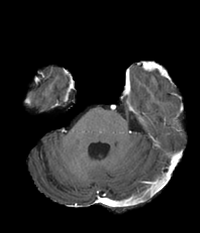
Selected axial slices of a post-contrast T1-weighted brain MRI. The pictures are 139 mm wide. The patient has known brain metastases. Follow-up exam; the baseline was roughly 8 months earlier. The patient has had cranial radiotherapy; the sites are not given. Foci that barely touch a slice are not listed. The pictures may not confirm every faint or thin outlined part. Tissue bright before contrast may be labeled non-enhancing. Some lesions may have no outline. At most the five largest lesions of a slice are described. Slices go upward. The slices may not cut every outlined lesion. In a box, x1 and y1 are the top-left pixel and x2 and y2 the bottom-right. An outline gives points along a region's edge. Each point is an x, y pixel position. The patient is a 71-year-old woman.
Slice 1: Thin, surface-based enhancing metastasis over the left frontotemporal region, 37 mm from end to end in two parts, parts at box x1=122 y1=68 x2=130 y2=97 and outline 147,61 153,61 163,66 172,80 170,81 166,77 162,76 157,69 151,73 144,71 142,68 142,62.
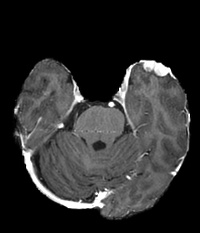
Slice 2: Sheet-like enhancing lesion over the left frontotemporal region, 47 mm from end to end in three parts, parts at box x1=113 y1=91 x2=126 y2=102 and outline 133,63 136,63 136,65 131,69 131,73 129,77 129,80 126,81 125,80 125,76 126,75 126,70 and box x1=140 y1=61 x2=177 y2=80.
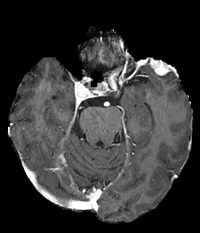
Slice 3: Sheet-like enhancing lesion over the right frontotemporal region, 24 × 13 mm, box x1=75 y1=80 x2=107 y2=100; sheet-like enhancing lesion over the left frontotemporal region, 31 mm long and up to 10 mm thick, outline 147,58 149,62 151,59 155,59 167,63 177,70 179,77 177,78 171,70 165,76 157,76 148,62 145,66 141,66 140,68 136,67 138,61.
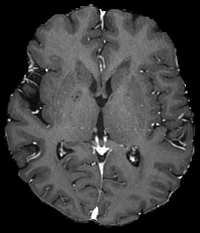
Slice 4: No metastasis recorded here.
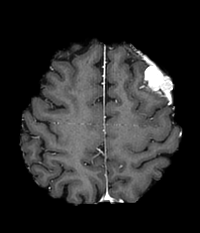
Slice 5: Enhancing metastasis in the left frontal lobe, 44 × 21 mm, outline 137,52 142,53 143,55 147,57 164,76 168,76 172,81 173,90 171,92 172,96 172,105 170,106 168,100 166,98 164,98 159,93 155,92 151,93 147,91 145,88 141,88 143,85 144,81 144,72 149,66.
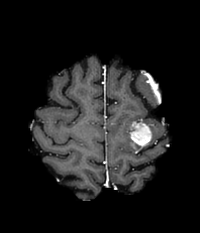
Slice 6: Metastasis in the left frontoparietal region, 20 × 17 mm, box x1=129 y1=121 x2=152 y2=149; enhancing mass in the left frontal lobe, 26 × 7 mm, outline 142,71 146,71 149,73 154,80 159,84 160,92 162,93 162,102 161,103 156,100 153,90 149,85 149,81.
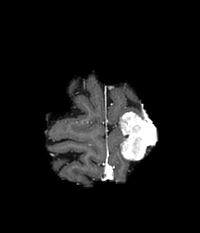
Slice 7: Enhancing nodule at the surface of the paramedian frontal region, 5 mm, box x1=108 y1=86 x2=114 y2=90; enhancing mass in the left frontoparietal region, 41 × 28 mm, box x1=119 y1=104 x2=158 y2=162.
The exam shows five outlined metastases, 26 mL in all. The largest by volume lies in the left frontal lobe and measures 44 × 21 mm.